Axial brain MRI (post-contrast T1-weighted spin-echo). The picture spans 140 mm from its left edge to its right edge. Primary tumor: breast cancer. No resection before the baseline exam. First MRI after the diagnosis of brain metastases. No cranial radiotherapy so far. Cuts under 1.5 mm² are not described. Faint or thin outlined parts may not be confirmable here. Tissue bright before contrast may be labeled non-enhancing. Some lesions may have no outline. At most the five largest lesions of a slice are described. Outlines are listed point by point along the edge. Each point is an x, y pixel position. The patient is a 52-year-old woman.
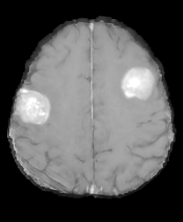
{"lesions on this slice": 2, "lesion 1": "enhancing lesion in the right frontoparietal region, 33 × 26 mm, small non-enhancing parts; outline (22, 88) (37, 90) (44, 95) (49, 104) (48, 121) (42, 124) (22, 121) (14, 104) (17, 91)", "lesion 2": "enhancing metastasis in the left frontal lobe, 26 × 24 mm; outline (132, 66) (148, 68) (153, 78) (151, 89) (141, 98) (127, 95) (122, 88) (122, 76)"}